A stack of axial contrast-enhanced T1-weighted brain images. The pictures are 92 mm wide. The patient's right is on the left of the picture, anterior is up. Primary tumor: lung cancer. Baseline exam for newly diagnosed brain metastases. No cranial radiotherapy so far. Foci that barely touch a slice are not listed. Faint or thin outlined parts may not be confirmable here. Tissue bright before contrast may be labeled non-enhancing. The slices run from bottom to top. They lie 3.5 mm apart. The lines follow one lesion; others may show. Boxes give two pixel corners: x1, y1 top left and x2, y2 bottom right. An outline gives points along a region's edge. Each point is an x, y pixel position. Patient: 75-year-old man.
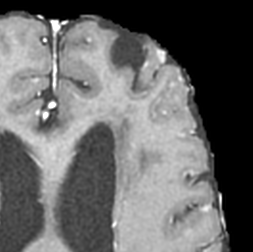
Slice 1: the lesion has no outline here.
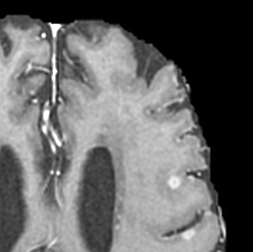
Slice 2: the lesion has no outline here.
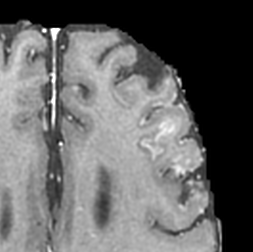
Slice 3: 14 × 8 mm in two parts, parts at outline 143,140 145,140 145,141 147,143 151,145 151,146 155,151 152,152 149,149 147,149 142,144 142,141 and box x1=155 y1=118 x2=176 y2=141.
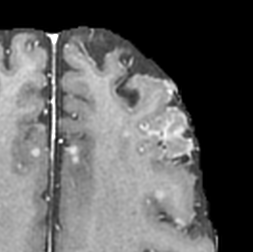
Slice 4: 24 × 11 mm in three parts, parts at box x1=141 y1=121 x2=184 y2=140 and box x1=172 y1=113 x2=176 y2=117 and box x1=178 y1=113 x2=186 y2=123.
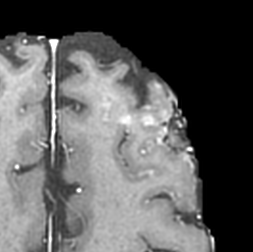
Slice 5: 30 × 19 mm in six parts, largest parts at box x1=97 y1=87 x2=118 y2=111 and box x1=118 y1=112 x2=138 y2=131 and box x1=141 y1=112 x2=158 y2=126.
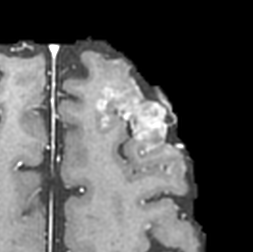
Slice 6: 29 × 22 mm in four parts, largest parts at outline 105,86 123,93 124,97 120,100 112,98 105,107 105,112 101,112 97,110 97,100 105,97 102,91 and box x1=101 y1=117 x2=109 y2=126 and box x1=115 y1=99 x2=167 y2=140.
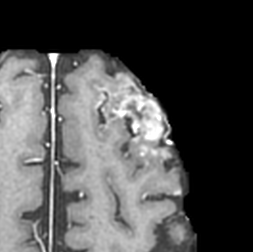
Slice 7: 28 × 16 mm in four parts, largest parts at box x1=99 y1=88 x2=116 y2=98 and box x1=112 y1=94 x2=163 y2=140 and outline 128,79 135,84 135,87 131,85 130,85 125,91 124,86 128,82.
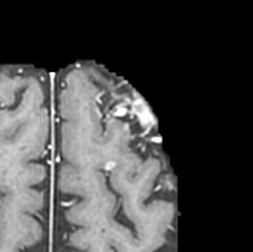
Slice 8: 15 × 9 mm in two parts, parts at box x1=115 y1=105 x2=127 y2=117 and box x1=132 y1=99 x2=155 y2=126.
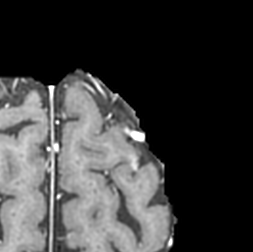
Slice 9: the lesion has no outline here.
- The images show an enhancing mass in the left frontal lobe.
- Overall size: 30 × 19 mm axially, 24 mm craniocaudally; volume 2.2 mL.
- The non-enhancing core makes up 6% of its volume.